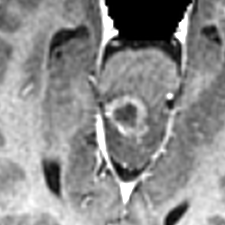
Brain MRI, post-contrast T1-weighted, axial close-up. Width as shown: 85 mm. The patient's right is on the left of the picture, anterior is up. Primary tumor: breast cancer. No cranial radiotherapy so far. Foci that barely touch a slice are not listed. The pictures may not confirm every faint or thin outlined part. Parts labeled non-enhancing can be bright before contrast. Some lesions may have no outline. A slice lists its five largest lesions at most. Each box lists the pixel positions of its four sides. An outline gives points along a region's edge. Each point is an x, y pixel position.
- There is a surgical cavity on the right, 4 mm on this slice. Position: box left=108, top=113, right=120, bottom=122.
- In the brainstem there is enhancement along the surgical cavity, 18 × 15 mm. A rim of enhancement surrounds a non-enhancing core. Position: outline (124, 96) (131, 96) (135, 100) (142, 100) (148, 108) (148, 118) (139, 124) (143, 131) (138, 136) (132, 133) (129, 137) (125, 137) (114, 126) (115, 122) (120, 120) (118, 116) (114, 114) (112, 118) (107, 118) (105, 114) (105, 104) (113, 100) (119, 101).